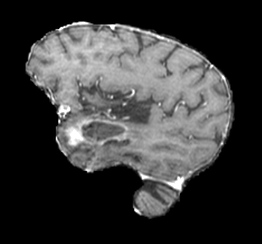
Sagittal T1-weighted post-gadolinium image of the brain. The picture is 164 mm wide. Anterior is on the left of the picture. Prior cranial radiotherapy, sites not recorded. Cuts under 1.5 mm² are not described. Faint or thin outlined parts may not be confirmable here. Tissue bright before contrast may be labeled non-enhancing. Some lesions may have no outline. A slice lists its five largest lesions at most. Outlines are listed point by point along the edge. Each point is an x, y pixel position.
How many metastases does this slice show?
One: 41 × 22 mm in the left temporal lobe.
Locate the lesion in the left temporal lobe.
Outline (94, 114) (125, 123) (129, 127) (129, 139) (121, 142) (106, 140) (103, 145) (82, 143) (70, 146) (64, 130) (83, 117) (93, 117).